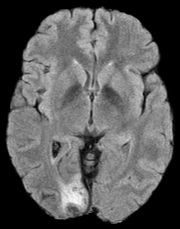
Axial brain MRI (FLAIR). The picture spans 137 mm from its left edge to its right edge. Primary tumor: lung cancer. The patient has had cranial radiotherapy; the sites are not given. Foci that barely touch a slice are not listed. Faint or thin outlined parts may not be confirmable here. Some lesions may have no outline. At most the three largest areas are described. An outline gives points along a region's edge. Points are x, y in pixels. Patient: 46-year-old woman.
The surgical cavity in the paramedian parieto-occipital region is bordered by 32 × 26 mm of bright signal, edema or treatment change. Extent of the bright signal: outline 76,174 80,174 80,177 76,180 74,184 76,186 83,184 83,186 86,188 88,197 86,201 86,208 77,209 75,206 69,205 67,208 68,212 64,213 61,207 62,200 59,181 67,184.